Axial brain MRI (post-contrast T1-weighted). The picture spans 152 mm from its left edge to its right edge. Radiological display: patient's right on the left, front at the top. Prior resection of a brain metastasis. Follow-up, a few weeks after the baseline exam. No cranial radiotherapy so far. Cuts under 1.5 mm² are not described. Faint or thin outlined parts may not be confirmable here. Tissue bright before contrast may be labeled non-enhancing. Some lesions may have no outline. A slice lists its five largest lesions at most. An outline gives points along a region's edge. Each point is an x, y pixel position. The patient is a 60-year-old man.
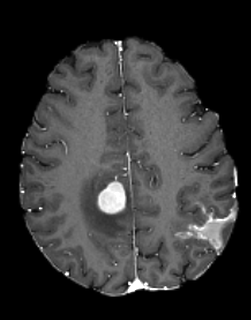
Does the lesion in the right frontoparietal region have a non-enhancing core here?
No non-enhancing core is outlined in it.
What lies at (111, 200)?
An enhancing mass, 22 × 18 mm, lies in the right frontoparietal region.